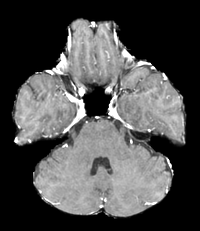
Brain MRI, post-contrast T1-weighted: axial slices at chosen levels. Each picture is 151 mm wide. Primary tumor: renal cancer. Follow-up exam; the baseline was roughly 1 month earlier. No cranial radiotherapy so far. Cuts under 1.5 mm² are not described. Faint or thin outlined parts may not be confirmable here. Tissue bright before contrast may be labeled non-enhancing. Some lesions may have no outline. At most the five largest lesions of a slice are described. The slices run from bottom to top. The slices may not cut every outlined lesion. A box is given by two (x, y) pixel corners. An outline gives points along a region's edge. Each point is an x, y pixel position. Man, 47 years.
Slice 1: No metastasis recorded here.
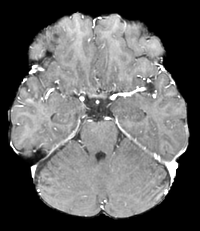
Slice 2: Poorly enhancing lesion in the right temporal lobe, 2 mm, box (57, 113)-(59, 115).
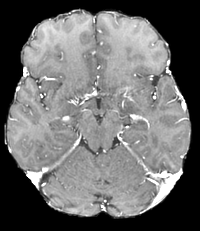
Slice 3: Lesion in the left frontal lobe, 2 mm, box (134, 25)-(136, 28).
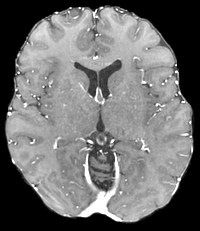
Slice 4: No lesion marked on this slice.
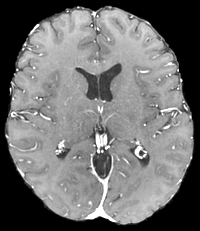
Slice 5: Enhancing metastasis near the tentorium on the right, 4 mm.
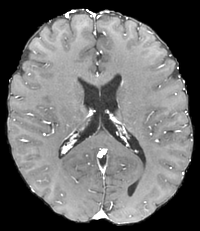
Slice 6: No lesion marked on this slice.
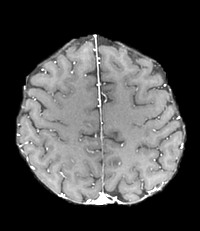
Slice 7: No metastasis recorded here.
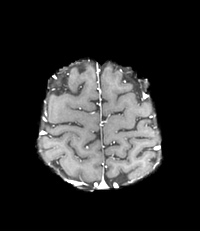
Slice 8: No metastasis recorded here.
Findings: Three metastases are outlined on this exam, with a total volume of 0.03 mL. The largest by volume, 4 mm, is near the tentorium on the right.
Impression: Multiple brain metastases.